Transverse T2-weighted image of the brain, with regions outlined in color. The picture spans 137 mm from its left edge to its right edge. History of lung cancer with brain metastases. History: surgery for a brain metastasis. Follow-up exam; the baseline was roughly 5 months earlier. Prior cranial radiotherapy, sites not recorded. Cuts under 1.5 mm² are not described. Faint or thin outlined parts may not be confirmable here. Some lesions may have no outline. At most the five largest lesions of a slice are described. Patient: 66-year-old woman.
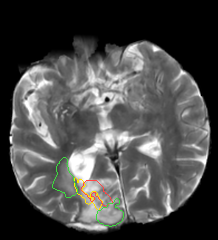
Yellow: tumor; red: surgical cavity; green: edema.
- There is a surgical cavity in the right parieto-occipital region, 21 × 12 mm on this slice. T2/FLAIR-bright signal of 19 × 16 mm, edema or treatment change, borders it.
- Outlined tumor tissue, 25 mm long and up to 5 mm thick, lies in the right parietal lobe. Edema of 25 × 15 mm is outlined next to it on this slice.